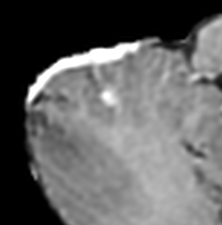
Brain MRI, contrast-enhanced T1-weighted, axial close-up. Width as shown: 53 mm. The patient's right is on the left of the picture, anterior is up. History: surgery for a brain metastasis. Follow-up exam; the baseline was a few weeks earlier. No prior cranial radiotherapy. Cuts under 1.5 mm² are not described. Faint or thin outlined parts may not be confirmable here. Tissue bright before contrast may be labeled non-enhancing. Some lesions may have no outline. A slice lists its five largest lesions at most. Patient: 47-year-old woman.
In the right cerebellar hemisphere there is a metastasis, 5 × 4 mm.